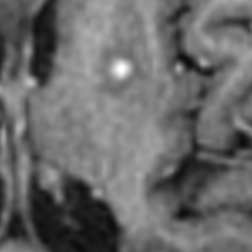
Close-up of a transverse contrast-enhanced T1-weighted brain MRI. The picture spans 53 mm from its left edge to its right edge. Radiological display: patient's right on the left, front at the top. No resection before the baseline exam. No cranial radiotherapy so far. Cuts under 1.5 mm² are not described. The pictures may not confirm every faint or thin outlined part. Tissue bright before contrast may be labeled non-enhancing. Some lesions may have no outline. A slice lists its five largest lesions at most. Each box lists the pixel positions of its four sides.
{"lesion 1": "enhancing nodule in the left deep gray matter, 5 mm; box left=109, top=59, right=130, bottom=80"}